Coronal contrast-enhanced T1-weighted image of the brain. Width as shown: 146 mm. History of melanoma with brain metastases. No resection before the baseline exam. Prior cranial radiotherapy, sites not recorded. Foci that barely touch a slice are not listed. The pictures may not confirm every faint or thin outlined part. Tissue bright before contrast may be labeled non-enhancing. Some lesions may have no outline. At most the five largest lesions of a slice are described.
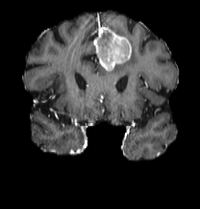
In the left frontal lobe there is a lesion, 33 × 28 mm. It has a part labeled non-enhancing.